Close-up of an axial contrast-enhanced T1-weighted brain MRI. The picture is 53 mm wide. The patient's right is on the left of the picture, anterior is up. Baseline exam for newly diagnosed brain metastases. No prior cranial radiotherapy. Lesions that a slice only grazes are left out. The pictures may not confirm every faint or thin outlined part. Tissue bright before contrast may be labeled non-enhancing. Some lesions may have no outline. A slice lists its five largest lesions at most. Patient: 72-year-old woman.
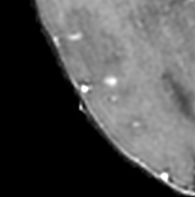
- In the right temporo-occipital region there is an enhancing nodule, 4 mm.